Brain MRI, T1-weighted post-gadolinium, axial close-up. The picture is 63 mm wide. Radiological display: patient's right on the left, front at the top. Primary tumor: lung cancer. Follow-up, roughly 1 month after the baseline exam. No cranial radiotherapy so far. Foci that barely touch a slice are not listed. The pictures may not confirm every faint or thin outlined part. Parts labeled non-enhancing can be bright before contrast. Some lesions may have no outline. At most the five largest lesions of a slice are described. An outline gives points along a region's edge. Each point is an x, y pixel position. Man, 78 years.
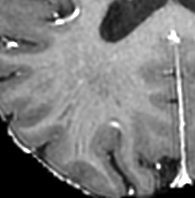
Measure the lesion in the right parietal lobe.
About 6 × 3 mm.
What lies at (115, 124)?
An enhancing lesion in the right parietal lobe measures 6 × 3 mm.